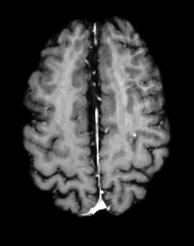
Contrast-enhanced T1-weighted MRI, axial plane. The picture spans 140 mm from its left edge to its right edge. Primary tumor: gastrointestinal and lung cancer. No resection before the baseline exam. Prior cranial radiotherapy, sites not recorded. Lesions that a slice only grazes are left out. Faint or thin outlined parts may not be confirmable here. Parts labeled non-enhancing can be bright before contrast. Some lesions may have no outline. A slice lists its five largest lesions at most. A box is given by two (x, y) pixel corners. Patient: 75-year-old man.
Findings: A metastasis, 2 mm, lies in the left frontal lobe. In the picture: box (132, 133)-(135, 136).
Impression: Metastasis in the left frontal lobe.